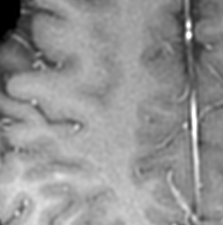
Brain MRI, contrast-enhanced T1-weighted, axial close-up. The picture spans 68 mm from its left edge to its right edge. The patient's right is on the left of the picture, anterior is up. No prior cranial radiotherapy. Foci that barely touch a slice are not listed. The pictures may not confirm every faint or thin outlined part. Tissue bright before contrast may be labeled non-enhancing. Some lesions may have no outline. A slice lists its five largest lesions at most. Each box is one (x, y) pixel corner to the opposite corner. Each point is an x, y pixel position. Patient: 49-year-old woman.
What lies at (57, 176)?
In the right parietal lobe there is an enhancing metastasis, 4 mm.
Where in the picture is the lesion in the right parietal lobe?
Box (53, 172) to (64, 181).